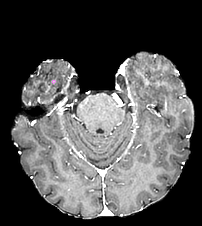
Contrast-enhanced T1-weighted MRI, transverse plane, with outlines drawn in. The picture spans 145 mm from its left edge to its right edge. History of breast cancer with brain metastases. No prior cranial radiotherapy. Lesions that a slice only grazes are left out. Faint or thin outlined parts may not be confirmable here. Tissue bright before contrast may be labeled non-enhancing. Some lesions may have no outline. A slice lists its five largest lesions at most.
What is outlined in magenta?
There is an enhancing lesion in the right temporal lobe, measuring 2 mm.